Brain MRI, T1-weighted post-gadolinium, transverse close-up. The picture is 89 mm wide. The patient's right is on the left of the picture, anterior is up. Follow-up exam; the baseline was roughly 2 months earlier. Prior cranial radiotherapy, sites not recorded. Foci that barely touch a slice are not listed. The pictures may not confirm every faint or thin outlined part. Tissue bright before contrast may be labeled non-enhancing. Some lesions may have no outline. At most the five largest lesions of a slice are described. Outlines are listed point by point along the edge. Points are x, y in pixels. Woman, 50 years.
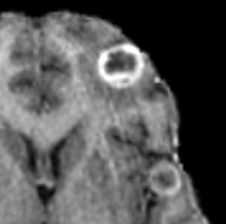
{"lesion 1": "enhancing metastasis in the left frontal lobe, 20 × 18 mm, rim-enhancing; outline 123,41 146,55 146,72 129,89 112,89 99,77 96,60 103,49", "lesion 2": "metastasis in the left frontotemporal region, 14 × 13 mm, rim-enhancing; outline 159,164 172,164 181,173 181,189 173,197 157,195 152,190 150,172"}